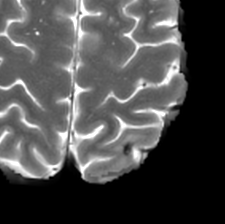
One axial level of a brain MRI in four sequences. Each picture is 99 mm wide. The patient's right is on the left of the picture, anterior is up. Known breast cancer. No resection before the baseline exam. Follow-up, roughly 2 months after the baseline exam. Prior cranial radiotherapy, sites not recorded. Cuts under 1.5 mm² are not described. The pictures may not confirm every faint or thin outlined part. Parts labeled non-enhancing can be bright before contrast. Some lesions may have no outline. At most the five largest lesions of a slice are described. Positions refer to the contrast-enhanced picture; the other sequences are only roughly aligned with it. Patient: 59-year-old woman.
T2-weighted image.
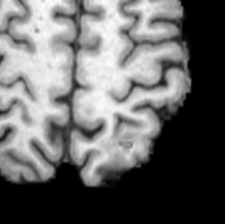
Pre-contrast T1-weighted image.
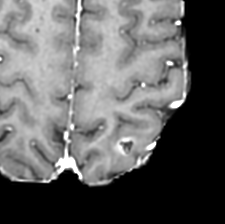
T1-weighted post-gadolinium image.
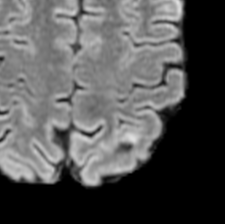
T2 FLAIR image.
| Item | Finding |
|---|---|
| Lesion 1 | enhancing metastasis in the left parietal lobe, 12 × 9 mm, non-enhancing center, edema 15 × 6 mm beside it |